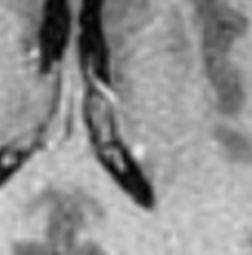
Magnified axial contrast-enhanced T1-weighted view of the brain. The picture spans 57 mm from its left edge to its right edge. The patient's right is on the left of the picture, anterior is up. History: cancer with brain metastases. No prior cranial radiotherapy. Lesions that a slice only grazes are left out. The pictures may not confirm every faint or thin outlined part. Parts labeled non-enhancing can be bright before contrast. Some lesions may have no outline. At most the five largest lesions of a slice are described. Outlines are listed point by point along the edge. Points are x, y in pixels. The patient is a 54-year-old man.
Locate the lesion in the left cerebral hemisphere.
Outline 136,141 146,146 146,161 140,165 131,155.
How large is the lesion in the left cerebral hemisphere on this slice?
About 5 × 3 mm.